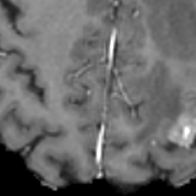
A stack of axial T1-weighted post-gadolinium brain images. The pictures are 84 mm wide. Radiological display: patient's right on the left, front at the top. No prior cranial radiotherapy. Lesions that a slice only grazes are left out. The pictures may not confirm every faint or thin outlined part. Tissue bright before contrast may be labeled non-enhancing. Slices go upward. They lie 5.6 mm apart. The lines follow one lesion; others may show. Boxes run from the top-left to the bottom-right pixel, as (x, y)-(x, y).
Slice 1: the lesion has no outline here.
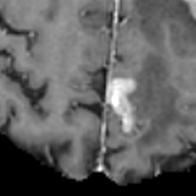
Slice 2: 26 × 15 mm, box (106, 76)-(138, 135).
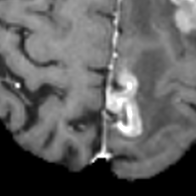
Slice 3: 34 × 16 mm, box (105, 60)-(143, 137).
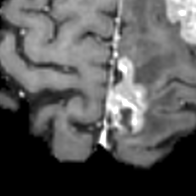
Slice 4: 34 × 19 mm, with a non-enhancing core, box (105, 57)-(148, 135).
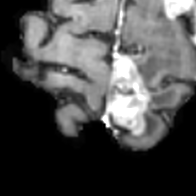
Slice 5: 36 × 19 mm, box (109, 55)-(150, 137).
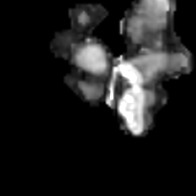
Slice 6: 32 × 13 mm, box (117, 62)-(145, 135).
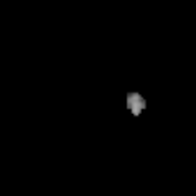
Slice 7: 10 × 6 mm, box (128, 94)-(142, 116).
Findings: There is an enhancing mass in the left frontoparietal region. It measures 36 × 19 mm in the axial plane and 33 mm in total height, with a volume of 9.1 mL.